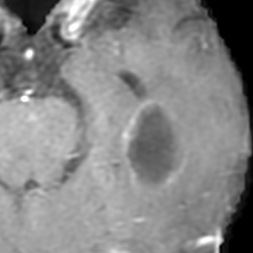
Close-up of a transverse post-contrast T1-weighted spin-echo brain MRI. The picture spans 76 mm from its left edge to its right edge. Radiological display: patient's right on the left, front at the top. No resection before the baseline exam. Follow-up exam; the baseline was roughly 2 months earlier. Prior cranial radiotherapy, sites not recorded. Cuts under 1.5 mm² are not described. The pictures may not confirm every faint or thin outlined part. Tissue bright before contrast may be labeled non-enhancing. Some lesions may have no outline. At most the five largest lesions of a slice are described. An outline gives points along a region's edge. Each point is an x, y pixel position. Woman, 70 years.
In the left temporal lobe there is a largely non-enhancing lesion, 29 × 22 mm. Location in the picture: outline (134, 105) (161, 105) (183, 134) (179, 179) (147, 202) (128, 194) (114, 158) (114, 139).